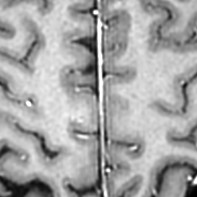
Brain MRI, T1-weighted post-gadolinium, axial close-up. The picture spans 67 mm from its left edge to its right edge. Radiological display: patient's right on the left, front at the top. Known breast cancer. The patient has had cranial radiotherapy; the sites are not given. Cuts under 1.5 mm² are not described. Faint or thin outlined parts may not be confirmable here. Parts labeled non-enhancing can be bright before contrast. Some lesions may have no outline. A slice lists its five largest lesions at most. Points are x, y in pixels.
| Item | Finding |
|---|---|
| Lesion 1 | enhancing lesion in the right frontoparietal region, 4 mm; (79, 119) |